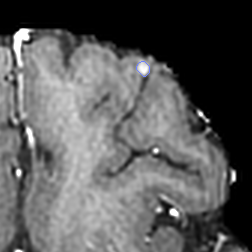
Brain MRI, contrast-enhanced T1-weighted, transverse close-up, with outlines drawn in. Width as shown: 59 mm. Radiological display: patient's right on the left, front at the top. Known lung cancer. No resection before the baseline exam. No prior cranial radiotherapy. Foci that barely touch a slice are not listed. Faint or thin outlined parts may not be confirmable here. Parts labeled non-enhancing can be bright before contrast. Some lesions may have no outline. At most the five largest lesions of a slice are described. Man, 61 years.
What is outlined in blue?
In the left frontal lobe there is an enhancing lesion, 3 mm.